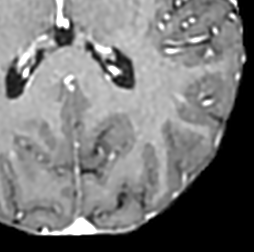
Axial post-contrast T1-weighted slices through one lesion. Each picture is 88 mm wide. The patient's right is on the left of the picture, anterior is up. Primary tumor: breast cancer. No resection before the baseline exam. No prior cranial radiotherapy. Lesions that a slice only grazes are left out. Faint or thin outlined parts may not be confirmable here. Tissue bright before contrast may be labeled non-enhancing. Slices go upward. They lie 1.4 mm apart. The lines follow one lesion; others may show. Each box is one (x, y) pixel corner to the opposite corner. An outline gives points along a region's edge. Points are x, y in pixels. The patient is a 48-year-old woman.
Slice 1: the lesion has no outline here.
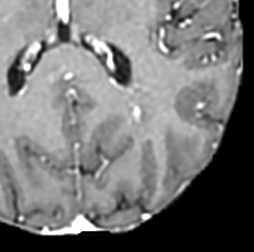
Slice 2: 6 × 4 mm, outline 135,105 140,108 141,112 140,124 130,117.
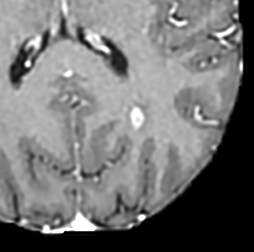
Slice 3: 8 × 6 mm, outline 135,105 142,110 146,122 138,130 132,130 128,115.
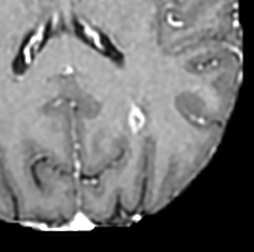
Slice 4: 10 × 7 mm, outline 133,104 140,108 147,119 146,124 136,133 131,131 128,123 128,113.
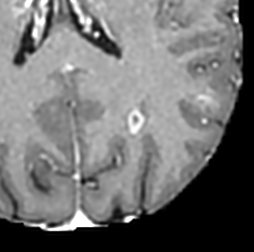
Slice 5: 10 × 7 mm, outline 133,107 139,108 141,113 146,116 146,122 138,134 131,134 126,123 126,117.
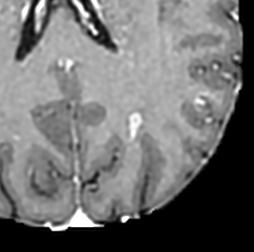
Slice 6: 11 × 6 mm, outline 134,111 141,114 144,118 144,122 141,125 136,138 130,141 128,117 130,113.
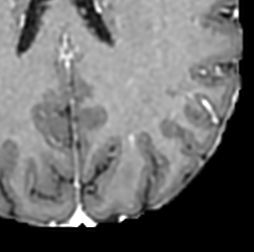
Slice 7: 3 mm, box (128, 134) to (134, 142).
The images show an enhancing lesion in the left parietal lobe. It measures 11 × 6 mm in the axial plane and 8 mm in total height, with a volume of 0.25 mL.